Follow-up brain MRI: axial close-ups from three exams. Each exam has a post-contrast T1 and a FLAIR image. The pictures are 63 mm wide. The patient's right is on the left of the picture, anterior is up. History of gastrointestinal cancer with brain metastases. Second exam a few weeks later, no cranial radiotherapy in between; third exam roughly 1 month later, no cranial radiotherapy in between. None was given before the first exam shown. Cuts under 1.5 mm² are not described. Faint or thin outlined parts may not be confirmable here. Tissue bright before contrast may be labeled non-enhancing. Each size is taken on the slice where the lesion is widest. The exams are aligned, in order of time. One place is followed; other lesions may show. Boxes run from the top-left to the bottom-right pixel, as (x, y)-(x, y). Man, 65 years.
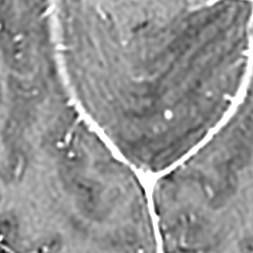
First exam: 3 mm, 0.01 mL, box (165, 109)-(173, 120).
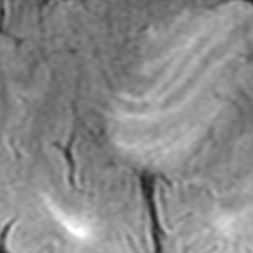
First exam, FLAIR: edema 39 × 26 mm at this level, 2.5 mL in all.
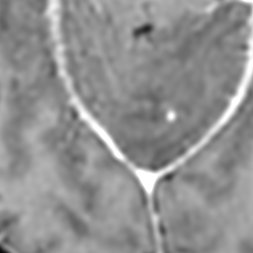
Second exam: 4 mm, 0.02 mL, box (165, 108)-(176, 123).
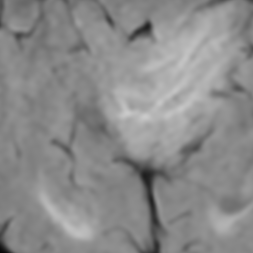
Second exam, FLAIR: edema 44 × 25 mm at this level, 3.1 mL in all.
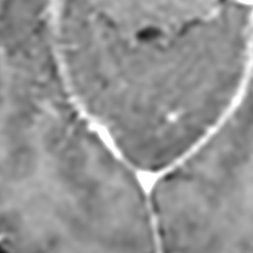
Third exam: 4 mm, 0.02 mL, box (165, 108)-(176, 123).
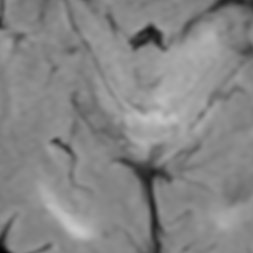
Third exam, FLAIR: edema 37 × 18 mm at this level, 1.1 mL in all.
A metastasis in the cerebellum near the midline is followed. On the second exam, it measures 4 mm against 3 mm before (volume 0.01 to 0.02 mL). On the third exam, it is about the same size (4 and 4 mm). Over the same time the edema decreased from 2.5 to 1.1 mL.